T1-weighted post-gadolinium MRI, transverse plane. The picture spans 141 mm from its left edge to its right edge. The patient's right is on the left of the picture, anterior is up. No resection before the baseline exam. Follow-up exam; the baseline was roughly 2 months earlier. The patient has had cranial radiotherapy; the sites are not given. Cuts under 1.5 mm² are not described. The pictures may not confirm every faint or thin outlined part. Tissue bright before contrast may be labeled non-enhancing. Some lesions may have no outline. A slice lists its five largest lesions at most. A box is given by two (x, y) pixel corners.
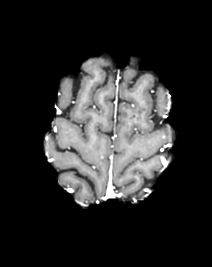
Findings: Two lesions are outlined on this slice. In the paramedian frontoparietal region there is a poorly enhancing lesion, 3 mm. Position: box (100, 156)-(104, 159). There is an enhancing nodule in the left frontal lobe, measuring 3 mm. Location in the picture: box (161, 135)-(165, 139).
Impression: Multiple brain metastases.